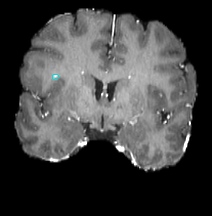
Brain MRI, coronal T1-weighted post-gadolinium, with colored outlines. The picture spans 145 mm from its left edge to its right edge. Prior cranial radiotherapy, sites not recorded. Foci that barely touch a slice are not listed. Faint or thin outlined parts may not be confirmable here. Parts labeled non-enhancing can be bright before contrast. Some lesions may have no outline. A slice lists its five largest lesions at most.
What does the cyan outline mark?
A metastasis in the right frontal lobe measures 4 mm.